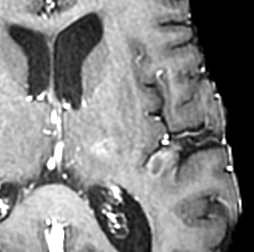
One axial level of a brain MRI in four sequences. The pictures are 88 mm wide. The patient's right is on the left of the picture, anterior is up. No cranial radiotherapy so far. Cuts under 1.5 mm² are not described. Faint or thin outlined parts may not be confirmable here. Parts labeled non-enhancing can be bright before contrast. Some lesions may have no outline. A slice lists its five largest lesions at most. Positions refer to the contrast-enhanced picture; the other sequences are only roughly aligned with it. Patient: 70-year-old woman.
Contrast-enhanced T1-weighted image.
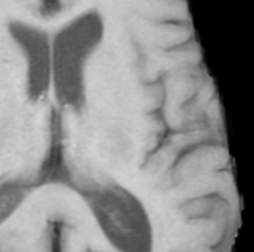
Pre-contrast T1-weighted image.
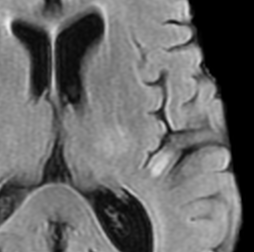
T2 FLAIR image.
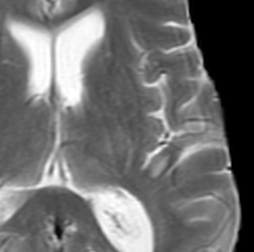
T2-weighted image.
Findings: There is an enhancing metastasis in the left subinsular region, measuring 8 × 6 mm. Bright T2/FLAIR signal (edema) of 10 × 10 mm surrounds it. In the left cerebral hemisphere there is an enhancing metastasis, 11 × 8 mm. A non-enhancing core lies within it.
Impression: Multiple brain metastases.